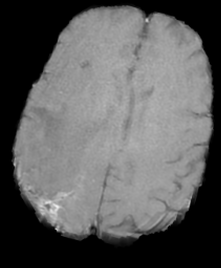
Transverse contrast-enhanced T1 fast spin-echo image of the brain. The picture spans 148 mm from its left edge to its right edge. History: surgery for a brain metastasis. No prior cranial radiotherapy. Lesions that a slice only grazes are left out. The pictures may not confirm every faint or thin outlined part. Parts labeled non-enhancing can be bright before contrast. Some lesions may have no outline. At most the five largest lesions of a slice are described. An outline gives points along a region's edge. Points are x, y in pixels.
{"cavity": "in the right parietal lobe, 39 × 17 mm; parts at outline 75,168 77,171 85,171 85,182 81,185 85,193 80,194 77,201 70,200 60,203 55,207 54,216 49,217 44,212 43,203 50,202 60,191 63,193 66,191 66,175 and outline 79,164 83,165 83,169 79,168", "lesion 1": "enhancing tissue at the cavity margin in the right parietal lobe, 31 × 22 mm in three parts, faint; parts at outline 62,178 66,179 66,192 62,193 60,191 57,193 56,189 and outline 69,201 73,201 73,204 70,204 and outline 79,159 83,159 86,161 87,168 89,171 89,179 87,182 89,190 85,201 75,202 77,200 77,197 79,194 82,194 85,192 85,191 82,190 81,188 81,184 85,181 85,172 84,171 78,172 75,170"}